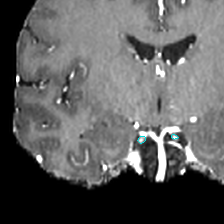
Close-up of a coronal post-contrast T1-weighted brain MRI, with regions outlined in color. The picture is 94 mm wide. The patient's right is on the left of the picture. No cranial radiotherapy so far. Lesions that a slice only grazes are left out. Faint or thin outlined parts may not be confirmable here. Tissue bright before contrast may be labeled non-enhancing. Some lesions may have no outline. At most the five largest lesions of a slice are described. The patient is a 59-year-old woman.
Cyan: tumor.
On the right there is a metastasis, 3 mm. An enhancing metastasis on the left measures 3 mm.